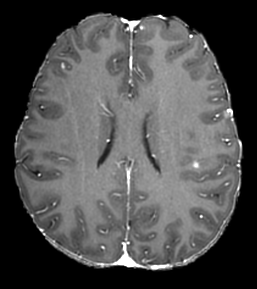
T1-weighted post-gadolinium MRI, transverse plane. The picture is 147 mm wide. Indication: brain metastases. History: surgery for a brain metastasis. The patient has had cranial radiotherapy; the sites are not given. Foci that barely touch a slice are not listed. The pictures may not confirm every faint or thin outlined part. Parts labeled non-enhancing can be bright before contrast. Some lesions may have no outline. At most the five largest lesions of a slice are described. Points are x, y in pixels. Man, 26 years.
Four metastases lie at this level. A metastasis in the right frontal lobe measures 4 mm. In the picture: (62, 65). An enhancing lesion, 3 mm, lies in the paramedian frontal region. Location in the picture: (141, 27). An enhancing nodule, 6 × 5 mm, lies in the left parietal lobe. Location in the picture: (195, 164). A metastasis in the left frontal lobe measures 5 mm. Location in the picture: (226, 114).